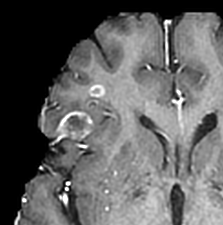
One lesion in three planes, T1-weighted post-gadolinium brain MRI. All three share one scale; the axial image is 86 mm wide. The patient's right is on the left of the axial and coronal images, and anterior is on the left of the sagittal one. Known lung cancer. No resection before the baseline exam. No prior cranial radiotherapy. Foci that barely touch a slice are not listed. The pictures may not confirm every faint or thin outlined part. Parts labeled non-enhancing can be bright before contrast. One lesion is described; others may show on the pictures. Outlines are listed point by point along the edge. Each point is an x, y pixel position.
Axial: 7 × 6 mm, outline 96,83 102,83 107,89 105,96 95,98 89,94 89,88.
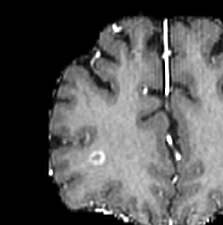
Coronal: 8 × 7 mm, outline 95,149 103,149 107,155 102,166 93,166 89,162 89,155.
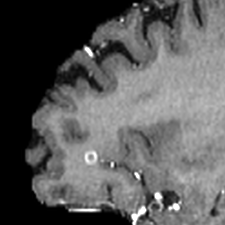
Sagittal: 7 × 6 mm, outline 89,149 94,149 98,155 94,166 87,165 83,160 83,152.
Findings: The images show an enhancing nodule in the right frontal lobe. Overall size: 7 × 6 mm axially, 6 mm craniocaudally; volume 0.12 mL.